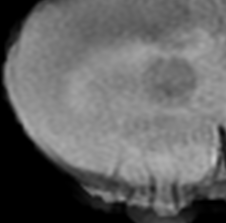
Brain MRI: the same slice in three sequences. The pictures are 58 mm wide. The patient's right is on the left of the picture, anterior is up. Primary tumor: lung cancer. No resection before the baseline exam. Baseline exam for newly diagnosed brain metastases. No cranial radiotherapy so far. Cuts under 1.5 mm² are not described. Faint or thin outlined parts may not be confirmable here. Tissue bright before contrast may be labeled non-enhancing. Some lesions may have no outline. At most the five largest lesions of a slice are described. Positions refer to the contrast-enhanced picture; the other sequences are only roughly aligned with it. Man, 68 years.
T2 FLAIR image.
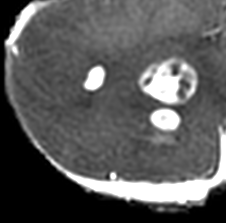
T1-weighted post-gadolinium image.
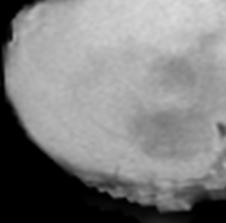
Unenhanced T1-weighted image.
An enhancing metastasis in the right cerebellar hemisphere measures 8 × 5 mm. Surrounding edema measures 43 × 26 mm on this slice. There is a ring-enhancing metastasis in the medial cerebellum, mostly on the right, measuring 24 × 16 mm. A small part of it does not enhance. The bright T2/FLAIR signal around it joins that of the neighboring lesion.